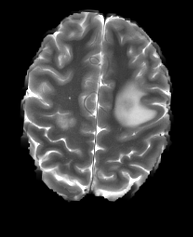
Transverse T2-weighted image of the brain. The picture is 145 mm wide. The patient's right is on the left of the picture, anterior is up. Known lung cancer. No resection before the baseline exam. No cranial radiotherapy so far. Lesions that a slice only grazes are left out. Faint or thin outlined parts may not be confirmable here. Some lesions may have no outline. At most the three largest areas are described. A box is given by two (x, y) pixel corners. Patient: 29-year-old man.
A lesion of 9 × 7 mm in the left frontal lobe has surrounding bright signal, in keeping with edema, over 36 × 34 mm. Extent of the bright signal: box (114, 81)-(157, 128). Bright signal of 12 × 11 mm, in keeping with edema, borders a 14 × 7 mm lesion in the right frontal lobe. Extent of the bright signal: box (55, 116)-(69, 130). An area of bright signal 6 × 5 mm across, in keeping with edema, touches no outlined lesion on this slice. Extent of the bright signal: box (110, 166)-(118, 172).